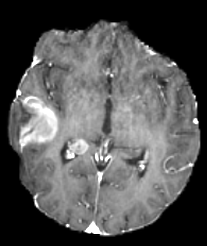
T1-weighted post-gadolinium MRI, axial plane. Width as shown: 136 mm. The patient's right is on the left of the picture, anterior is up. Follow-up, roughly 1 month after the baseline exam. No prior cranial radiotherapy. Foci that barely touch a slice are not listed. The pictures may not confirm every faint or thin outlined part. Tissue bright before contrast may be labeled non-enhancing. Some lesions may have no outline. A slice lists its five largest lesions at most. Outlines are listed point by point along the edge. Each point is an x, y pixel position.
Findings: Postoperative cavity in the right cerebral hemisphere, 36 × 29 mm. Position: outline (28, 96) (39, 97) (54, 110) (58, 117) (58, 132) (51, 142) (42, 144) (33, 138) (23, 149) (19, 146) (19, 132) (16, 126) (21, 112) (19, 104). An enhancing metastasis in the right cerebral hemisphere measures 16 × 11 mm. Location in the picture: outline (79, 138) (85, 139) (89, 143) (88, 152) (85, 154) (76, 154) (74, 156) (68, 156) (69, 144).
Impression: Enhancing metastasis in the right cerebral hemisphere.